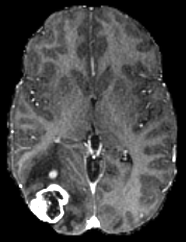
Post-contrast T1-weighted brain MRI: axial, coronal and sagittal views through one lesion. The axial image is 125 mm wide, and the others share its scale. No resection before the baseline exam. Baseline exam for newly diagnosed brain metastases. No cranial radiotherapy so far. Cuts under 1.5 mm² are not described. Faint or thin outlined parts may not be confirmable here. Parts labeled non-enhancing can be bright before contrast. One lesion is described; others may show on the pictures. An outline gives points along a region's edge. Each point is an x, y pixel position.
Axial: 29 × 26 mm, outline 53,183 66,189 70,197 64,215 56,223 43,222 31,211 29,203 36,192.
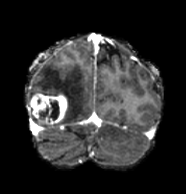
Coronal: 26 × 25 mm, outline 35,93 67,97 67,111 61,122 46,125 35,119 29,105.
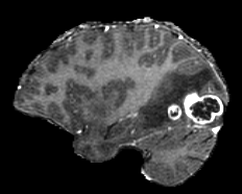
Sagittal: 28 × 23 mm, outline 195,91 200,97 202,95 219,97 223,103 222,116 217,117 212,123 203,125 189,119 185,114 183,102 185,96.
- There is an enhancing metastasis in the right cerebral hemisphere.
- It measures 29 × 26 mm in the axial plane and 23 mm in total height, with a volume of 7.4 mL.
- The non-enhancing core makes up 25% of its volume.